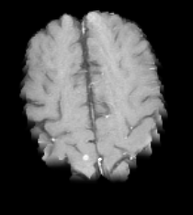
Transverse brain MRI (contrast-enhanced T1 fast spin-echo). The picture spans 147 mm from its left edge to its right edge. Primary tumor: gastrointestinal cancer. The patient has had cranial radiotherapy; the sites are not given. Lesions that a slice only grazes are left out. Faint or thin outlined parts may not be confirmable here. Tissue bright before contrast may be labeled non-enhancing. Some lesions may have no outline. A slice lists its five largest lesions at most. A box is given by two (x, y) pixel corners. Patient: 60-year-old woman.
In the right frontoparietal region there is an enhancing lesion, 6 × 5 mm. Location in the picture: box (84, 155)-(89, 163). There is a poorly enhancing lesion in the left frontoparietal region, measuring 2 mm. Position: box (122, 173)-(124, 175).